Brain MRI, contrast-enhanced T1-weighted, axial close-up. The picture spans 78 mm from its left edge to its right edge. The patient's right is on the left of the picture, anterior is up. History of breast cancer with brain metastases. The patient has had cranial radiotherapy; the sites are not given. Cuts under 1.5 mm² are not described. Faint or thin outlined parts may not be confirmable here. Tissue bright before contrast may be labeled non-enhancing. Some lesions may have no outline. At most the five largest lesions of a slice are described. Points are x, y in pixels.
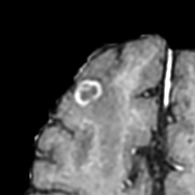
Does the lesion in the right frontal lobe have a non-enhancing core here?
Yes, a non-enhancing core is outlined in it.
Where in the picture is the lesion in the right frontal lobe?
(88, 91).
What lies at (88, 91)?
There is an enhancing metastasis in the right frontal lobe, measuring 13 × 10 mm. It is ring-enhancing.